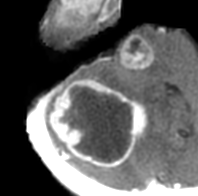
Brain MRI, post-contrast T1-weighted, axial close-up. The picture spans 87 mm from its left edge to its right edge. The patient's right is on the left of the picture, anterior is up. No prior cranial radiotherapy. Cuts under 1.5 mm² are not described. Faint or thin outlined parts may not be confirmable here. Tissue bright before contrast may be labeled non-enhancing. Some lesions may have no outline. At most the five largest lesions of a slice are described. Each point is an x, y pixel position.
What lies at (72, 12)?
A lesion in the right temporal lobe measures 23 × 20 mm in the part shown. It has a part labeled non-enhancing.
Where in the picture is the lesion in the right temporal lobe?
(72, 12).